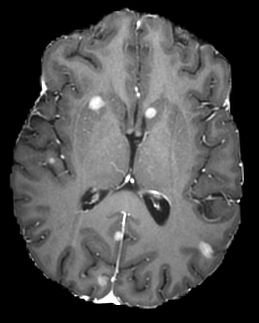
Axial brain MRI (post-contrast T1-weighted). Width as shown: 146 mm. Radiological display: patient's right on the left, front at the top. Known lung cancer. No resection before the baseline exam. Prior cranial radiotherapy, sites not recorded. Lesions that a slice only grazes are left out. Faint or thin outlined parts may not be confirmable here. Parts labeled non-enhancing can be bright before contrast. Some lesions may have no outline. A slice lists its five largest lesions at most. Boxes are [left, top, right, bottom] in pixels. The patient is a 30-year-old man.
Six metastases lie at this level. There is a metastasis in the right deep gray matter, measuring 10 × 9 mm. In the picture: box [88, 96, 106, 111]. There is an enhancing nodule in the right parieto-occipital region, measuring 7 × 6 mm. Position: box [97, 276, 108, 286]. An enhancing metastasis in the paramedian parietal region measures 6 × 6 mm. Location in the picture: box [114, 231, 123, 241]. An enhancing metastasis in the left deep gray matter measures 7 × 7 mm. In the picture: box [145, 107, 157, 119]. An enhancing metastasis, 11 × 7 mm, lies in the left parietal lobe. Location in the picture: box [199, 241, 213, 258].